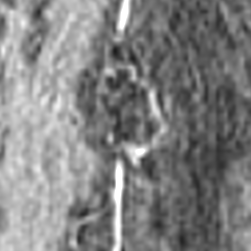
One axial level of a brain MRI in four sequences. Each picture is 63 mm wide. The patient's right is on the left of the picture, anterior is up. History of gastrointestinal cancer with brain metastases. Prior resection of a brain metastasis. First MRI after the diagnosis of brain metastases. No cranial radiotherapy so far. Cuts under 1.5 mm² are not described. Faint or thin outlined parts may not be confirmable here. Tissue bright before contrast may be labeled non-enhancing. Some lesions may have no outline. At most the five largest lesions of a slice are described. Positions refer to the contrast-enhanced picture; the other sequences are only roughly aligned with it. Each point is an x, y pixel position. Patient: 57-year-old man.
Contrast-enhanced T1-weighted image.
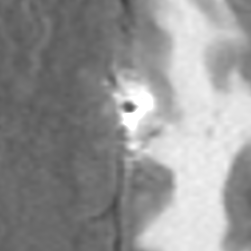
T2 FLAIR image.
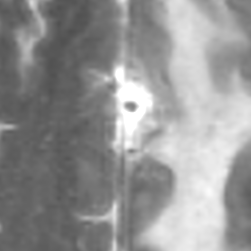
T2-weighted image.
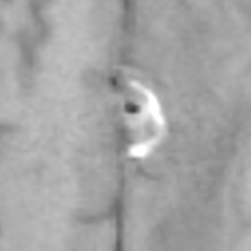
Pre-contrast T1-weighted image.
{"cavity": "in the left cerebral hemisphere, 23 × 13 mm, edema 68 × 45 mm; (146, 121)", "lesion 1": "enhancement along the surgical cavity near the midline, 26 × 14 mm in three parts, within the edema around the cavity; parts at (160, 96) and (124, 143) and (135, 160)"}